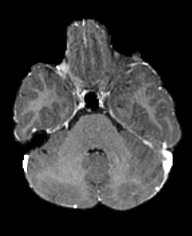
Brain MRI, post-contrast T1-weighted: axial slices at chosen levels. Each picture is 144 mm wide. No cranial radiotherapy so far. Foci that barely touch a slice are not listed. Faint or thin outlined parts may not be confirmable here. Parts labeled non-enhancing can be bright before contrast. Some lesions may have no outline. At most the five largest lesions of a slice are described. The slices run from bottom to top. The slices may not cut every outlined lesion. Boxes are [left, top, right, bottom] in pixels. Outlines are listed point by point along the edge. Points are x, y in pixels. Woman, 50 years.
Slice 1: No metastasis recorded here.
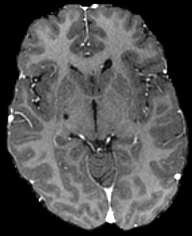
Slice 2: No lesion marked on this slice.
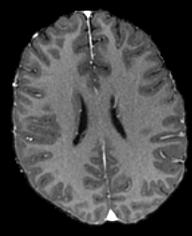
Slice 3: No lesion marked on this slice.
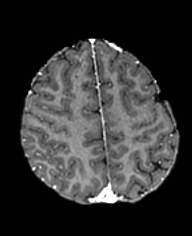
Slice 4: No metastasis is outlined at this level.
Findings: No enhancing metastasis is recorded on this study.